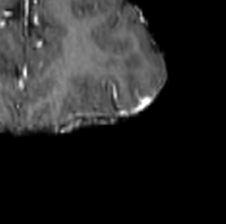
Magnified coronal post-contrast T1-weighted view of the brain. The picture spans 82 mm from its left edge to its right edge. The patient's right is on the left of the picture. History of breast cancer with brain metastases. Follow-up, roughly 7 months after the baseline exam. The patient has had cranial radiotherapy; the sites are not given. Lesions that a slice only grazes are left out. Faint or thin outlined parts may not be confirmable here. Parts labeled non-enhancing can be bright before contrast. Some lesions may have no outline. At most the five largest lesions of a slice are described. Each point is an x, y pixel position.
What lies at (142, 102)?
There is a sheet-like enhancing lesion over the left frontal region, measuring 14 mm from end to end in two parts.